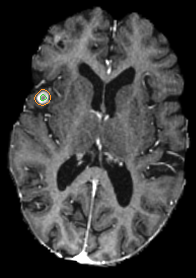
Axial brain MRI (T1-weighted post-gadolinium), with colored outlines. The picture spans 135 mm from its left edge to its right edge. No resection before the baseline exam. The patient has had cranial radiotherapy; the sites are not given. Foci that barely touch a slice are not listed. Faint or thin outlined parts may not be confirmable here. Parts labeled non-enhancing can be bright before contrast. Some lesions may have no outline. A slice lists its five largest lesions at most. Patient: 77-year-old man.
Orange: tumor; green: non-enhancing core.
- A metastasis, 11 × 10 mm, lies in the right fronto-insular region. Its center does not enhance.